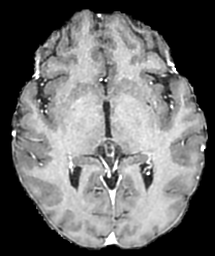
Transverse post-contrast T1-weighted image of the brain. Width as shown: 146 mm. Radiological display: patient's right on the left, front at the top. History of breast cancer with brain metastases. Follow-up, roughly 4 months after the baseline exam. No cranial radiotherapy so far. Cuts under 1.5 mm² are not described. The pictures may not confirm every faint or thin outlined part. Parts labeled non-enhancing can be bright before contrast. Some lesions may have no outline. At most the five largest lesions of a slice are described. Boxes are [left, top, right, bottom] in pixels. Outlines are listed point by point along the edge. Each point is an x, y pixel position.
Over the right parieto-occipital region there is a plaque-like enhancing deposit, 31 mm from end to end in three parts. It is faint on this slice. Position: parts at box [43, 211, 46, 214] and box [50, 221, 53, 224] and box [67, 236, 74, 240]. A thin, surface-based enhancing metastasis over the left parieto-occipital region measures 23 mm from end to end in two parts. It is faint on this slice. Location in the picture: parts at outline 176,219 178,220 169,230 159,235 159,232 163,231 172,224 and box [179, 211, 183, 216]. In the left cerebral hemisphere there is an enhancing lesion, 4 mm. Location in the picture: box [191, 188, 195, 193]. There is an enhancing lesion in the left temporal lobe, measuring 3 mm. Location in the picture: box [196, 176, 200, 179].